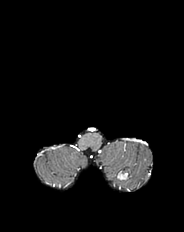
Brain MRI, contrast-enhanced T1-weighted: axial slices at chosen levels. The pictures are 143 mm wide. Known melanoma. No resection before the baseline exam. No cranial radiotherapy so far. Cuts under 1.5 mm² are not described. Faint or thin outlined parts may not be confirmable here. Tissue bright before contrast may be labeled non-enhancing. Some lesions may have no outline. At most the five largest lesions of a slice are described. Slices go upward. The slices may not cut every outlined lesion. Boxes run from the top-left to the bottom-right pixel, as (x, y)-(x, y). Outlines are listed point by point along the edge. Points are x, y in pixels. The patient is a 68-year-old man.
Slice 1: Metastasis in the left cerebellar hemisphere, 15 × 12 mm.
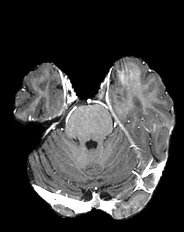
Slice 2: No metastasis recorded here.
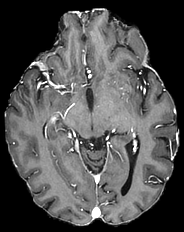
Slice 3: No lesion marked on this slice.
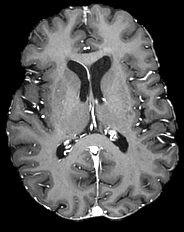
Slice 4: No metastasis recorded here.
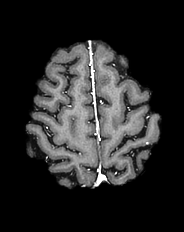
Slice 5: Enhancing lesion in the left frontoparietal region, 4 mm.
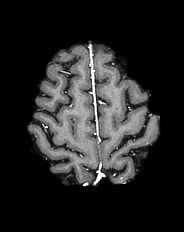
Slice 6: Enhancing nodule in the left parietal lobe, 2 mm; metastasis in the left frontoparietal region, 3 mm.
The exam shows three outlined metastases, 0.73 mL in all. The largest by volume, 15 × 12 mm, is in the left cerebellar hemisphere. Two lie above the tentorium and one below it.